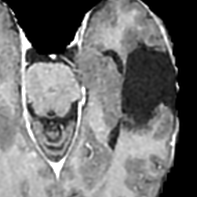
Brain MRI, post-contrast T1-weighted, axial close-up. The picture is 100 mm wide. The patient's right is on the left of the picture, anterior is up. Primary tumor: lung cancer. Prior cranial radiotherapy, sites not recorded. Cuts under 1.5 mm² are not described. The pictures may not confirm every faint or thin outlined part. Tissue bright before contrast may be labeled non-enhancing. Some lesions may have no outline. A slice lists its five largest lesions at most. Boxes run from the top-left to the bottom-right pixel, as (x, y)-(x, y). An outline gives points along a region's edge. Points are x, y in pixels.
There is a surgical cavity in the left temporal lobe, 44 × 28 mm on this slice. Position: outline (141, 43) (170, 54) (177, 91) (171, 104) (160, 105) (147, 125) (128, 128) (123, 121) (129, 125) (133, 121) (121, 110) (121, 92) (127, 59). An enhancing lesion near the tentorium on the right measures 3 mm. Location in the picture: box (32, 152)-(37, 157).